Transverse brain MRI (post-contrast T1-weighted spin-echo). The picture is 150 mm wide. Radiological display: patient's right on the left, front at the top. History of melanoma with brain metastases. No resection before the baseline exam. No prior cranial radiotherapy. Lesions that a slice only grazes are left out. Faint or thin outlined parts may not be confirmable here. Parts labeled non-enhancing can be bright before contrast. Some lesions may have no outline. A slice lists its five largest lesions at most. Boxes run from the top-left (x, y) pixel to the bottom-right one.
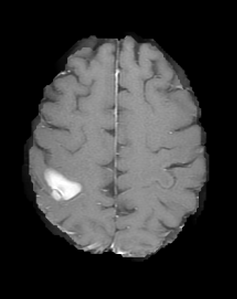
A metastasis, 26 × 17 mm, lies in the right frontoparietal region. It has a part labeled non-enhancing. In the picture: box (45, 170) to (82, 201).